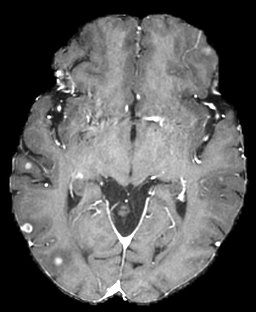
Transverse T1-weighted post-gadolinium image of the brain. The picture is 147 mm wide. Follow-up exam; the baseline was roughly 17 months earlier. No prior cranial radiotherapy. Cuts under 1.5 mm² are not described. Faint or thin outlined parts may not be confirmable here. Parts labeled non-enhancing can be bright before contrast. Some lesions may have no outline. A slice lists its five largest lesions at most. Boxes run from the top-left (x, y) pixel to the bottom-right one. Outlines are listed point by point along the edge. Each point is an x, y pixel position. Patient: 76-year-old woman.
Five lesions are outlined on this slice. An enhancing nodule, 7 × 7 mm, lies in the right temporal lobe. In the picture: outline 27,222 33,225 33,230 30,233 25,233 22,226. In the right temporal lobe there is a metastasis, 5 mm. In the picture: box (25, 162) to (32, 170). In the right occipital lobe there is a metastasis, 5 × 4 mm. Position: outline 54,259 62,259 63,262 58,265 54,262. An enhancing nodule in the left frontal lobe measures 7 × 6 mm. Position: outline 205,45 213,48 209,57 200,52. In the left temporal lobe there is a lesion, 3 mm. Its enhancement is faint at this level. Position: box (218, 177) to (223, 182).